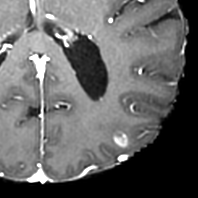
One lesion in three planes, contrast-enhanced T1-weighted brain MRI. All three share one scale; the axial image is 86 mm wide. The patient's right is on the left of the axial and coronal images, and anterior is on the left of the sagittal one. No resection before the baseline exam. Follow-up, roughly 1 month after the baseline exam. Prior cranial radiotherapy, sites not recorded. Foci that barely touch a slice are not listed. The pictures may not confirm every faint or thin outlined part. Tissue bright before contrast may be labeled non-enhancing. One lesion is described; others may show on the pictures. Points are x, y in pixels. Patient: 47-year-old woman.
Axial: 9 × 7 mm, (120, 138).
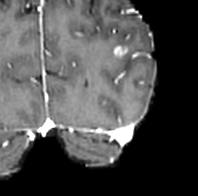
Coronal: 7 × 6 mm, (119, 51).
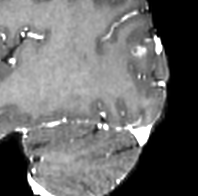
Sagittal: 7 × 6 mm, (138, 51).
{"lesion": "enhancing lesion in the left parieto-occipital region", "size": "9 × 7 mm axial, 6 mm high, 0.15 mL"}